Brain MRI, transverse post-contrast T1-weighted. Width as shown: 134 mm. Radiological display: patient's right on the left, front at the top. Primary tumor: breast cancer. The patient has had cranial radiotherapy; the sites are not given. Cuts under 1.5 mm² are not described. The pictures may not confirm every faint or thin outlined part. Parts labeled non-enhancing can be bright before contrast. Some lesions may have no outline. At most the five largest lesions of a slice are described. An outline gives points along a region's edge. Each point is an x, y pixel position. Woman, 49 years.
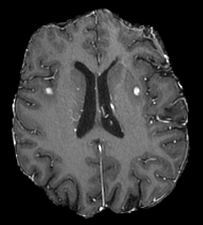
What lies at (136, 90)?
There is a metastasis in the left deep gray matter, measuring 6 × 4 mm.
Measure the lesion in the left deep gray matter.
About 6 × 4 mm.
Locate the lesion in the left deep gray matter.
Outline (135, 86) (141, 89) (138, 97) (133, 94).